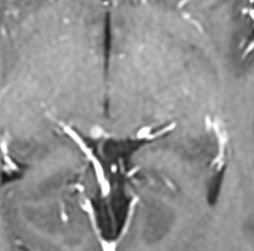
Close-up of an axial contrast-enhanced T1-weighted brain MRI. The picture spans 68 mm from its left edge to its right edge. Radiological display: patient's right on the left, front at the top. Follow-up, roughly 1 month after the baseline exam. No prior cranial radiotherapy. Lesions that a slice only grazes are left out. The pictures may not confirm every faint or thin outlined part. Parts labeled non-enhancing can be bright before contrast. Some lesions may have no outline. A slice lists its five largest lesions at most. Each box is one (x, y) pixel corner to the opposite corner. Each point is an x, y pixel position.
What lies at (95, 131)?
In the brainstem there is an enhancing nodule, 5 mm.
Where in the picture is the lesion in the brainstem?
Box (88, 122) to (104, 140).